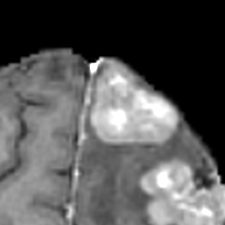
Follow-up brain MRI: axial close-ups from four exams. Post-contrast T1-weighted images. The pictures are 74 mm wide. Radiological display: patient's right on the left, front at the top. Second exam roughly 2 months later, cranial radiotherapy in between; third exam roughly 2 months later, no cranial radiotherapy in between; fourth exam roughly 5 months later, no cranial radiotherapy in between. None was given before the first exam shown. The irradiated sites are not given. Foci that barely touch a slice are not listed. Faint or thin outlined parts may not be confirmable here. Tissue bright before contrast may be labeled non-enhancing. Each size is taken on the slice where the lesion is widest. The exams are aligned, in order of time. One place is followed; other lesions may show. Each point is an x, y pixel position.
First exam: 33 × 25 mm, 8.3 mL, (123, 113).
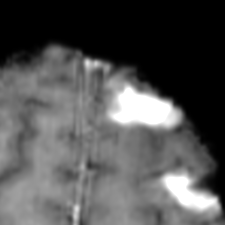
Second exam: 29 × 16 mm, 3.0 mL, (129, 107).
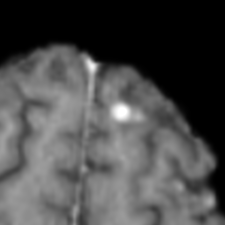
Third exam: 13 × 8 mm, 0.29 mL, (123, 114).
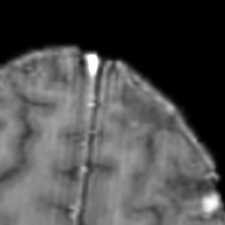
Fourth exam: 9 × 5 mm, 0.07 mL in four parts, faint, parts at (115, 106) and (134, 123).
- Target: a lesion in the left frontal lobe.
- On the second exam, it measures 29 mm against 33 mm before (volume 8.3 to 3.0 mL).
- On the third exam, it decreased from 29 to 13 mm (volume 3.0 to 0.29 mL).
- On the fourth exam, it has a volume of 0.07 mL, previously 0.29 mL.